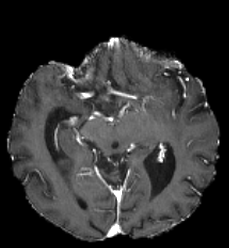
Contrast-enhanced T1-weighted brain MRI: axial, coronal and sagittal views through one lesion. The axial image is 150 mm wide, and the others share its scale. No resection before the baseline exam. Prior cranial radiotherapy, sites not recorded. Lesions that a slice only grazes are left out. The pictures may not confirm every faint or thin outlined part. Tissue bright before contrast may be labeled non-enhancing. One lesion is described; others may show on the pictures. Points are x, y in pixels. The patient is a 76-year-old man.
Axial: 9 mm from end to end in two parts, parts at (111, 43) and (117, 44).
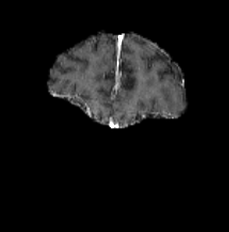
Coronal: 7 × 5 mm, (112, 125).
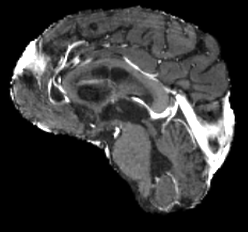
Sagittal: 10 mm long and up to 4 mm thick, (41, 126).
The images show an enhancing metastasis in the left frontal lobe. Overall size: 9 × 7 mm axially, 8 mm craniocaudally; volume 0.14 mL.